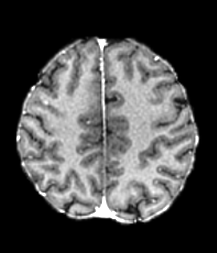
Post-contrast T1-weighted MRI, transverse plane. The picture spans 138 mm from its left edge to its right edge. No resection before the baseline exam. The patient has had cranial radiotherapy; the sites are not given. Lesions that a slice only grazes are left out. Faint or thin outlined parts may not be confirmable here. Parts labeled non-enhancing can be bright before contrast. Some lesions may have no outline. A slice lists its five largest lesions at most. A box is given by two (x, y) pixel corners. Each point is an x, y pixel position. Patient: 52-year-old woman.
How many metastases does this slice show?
One: 4 mm in the right frontal lobe.
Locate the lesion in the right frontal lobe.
Box (43, 100)-(48, 106).